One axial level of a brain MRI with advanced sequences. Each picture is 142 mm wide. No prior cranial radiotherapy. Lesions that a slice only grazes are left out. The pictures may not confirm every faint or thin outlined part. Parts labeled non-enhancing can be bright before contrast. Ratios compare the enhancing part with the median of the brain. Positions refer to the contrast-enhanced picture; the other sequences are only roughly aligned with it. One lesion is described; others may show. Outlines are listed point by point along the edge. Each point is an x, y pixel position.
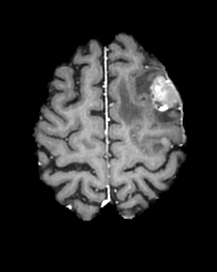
T1-weighted post-gadolinium image.
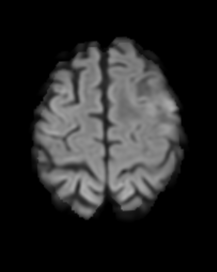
Diffusion-weighted image.
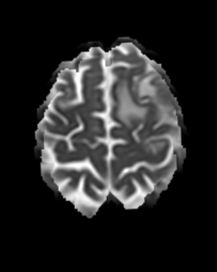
ADC map.
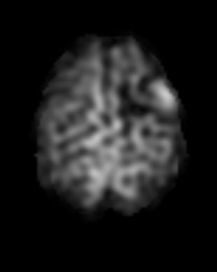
Arterial spin labeling perfusion image.
- An enhancing metastasis, 48 × 19 mm in two parts, lies in the left frontal lobe. It is partly non-enhancing. Location in the picture: parts at outline (167, 74) (170, 79) (173, 81) (175, 87) (181, 96) (181, 100) (183, 102) (184, 116) (182, 125) (180, 124) (181, 114) (180, 111) (178, 110) (180, 106) (178, 103) (176, 103) (172, 108) (165, 112) (157, 111) (152, 104) (150, 91) (148, 89) (155, 77) (163, 76) (166, 79) (167, 78) (165, 75) and outline (182, 126) (184, 126) (184, 129) (186, 133) (186, 143) (183, 142) (184, 136) (181, 128).
- The ADC of the enhancing part is about 1.3 times that of brain.
- The ASL signal of the enhancing part is about 1.4 times that of brain.